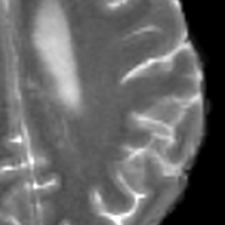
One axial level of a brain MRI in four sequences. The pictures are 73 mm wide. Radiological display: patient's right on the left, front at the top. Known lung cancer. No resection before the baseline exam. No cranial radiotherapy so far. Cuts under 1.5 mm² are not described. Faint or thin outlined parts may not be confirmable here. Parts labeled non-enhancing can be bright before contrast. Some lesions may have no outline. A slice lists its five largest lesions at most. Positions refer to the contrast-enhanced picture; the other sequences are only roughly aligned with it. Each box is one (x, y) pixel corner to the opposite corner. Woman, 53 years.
T2-weighted image.
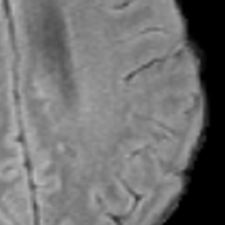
T2 FLAIR image.
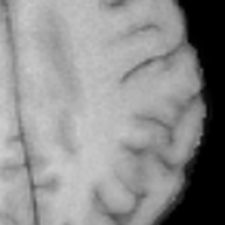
Unenhanced T1-weighted image.
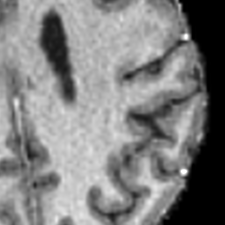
Post-contrast T1-weighted image.
{"lesion 1": "enhancing metastasis in the left frontoparietal region, 6 × 4 mm, no edema outlined; box (142, 43) to (155, 62)"}